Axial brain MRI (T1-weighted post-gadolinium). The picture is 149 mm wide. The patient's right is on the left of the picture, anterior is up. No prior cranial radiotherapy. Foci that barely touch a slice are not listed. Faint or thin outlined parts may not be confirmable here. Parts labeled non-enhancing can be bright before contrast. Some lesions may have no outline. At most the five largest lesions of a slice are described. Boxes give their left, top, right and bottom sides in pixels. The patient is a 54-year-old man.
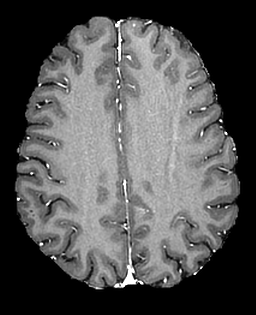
{"lesion 1": "enhancing lesion in the left frontal lobe, 3 mm; box left=132, top=23, right=136, bottom=27"}